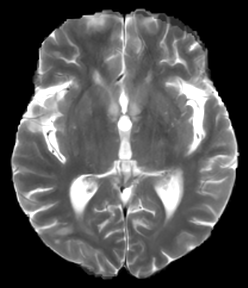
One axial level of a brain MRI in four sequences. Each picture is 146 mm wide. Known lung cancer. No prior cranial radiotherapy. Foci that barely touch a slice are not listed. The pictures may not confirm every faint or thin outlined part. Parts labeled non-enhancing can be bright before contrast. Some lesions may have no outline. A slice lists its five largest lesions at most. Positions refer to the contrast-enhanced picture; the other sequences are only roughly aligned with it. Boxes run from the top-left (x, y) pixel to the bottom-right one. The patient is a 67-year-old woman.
T2-weighted image.
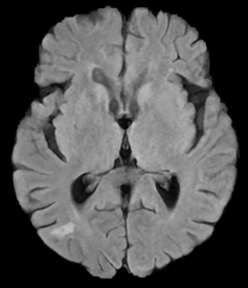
FLAIR image.
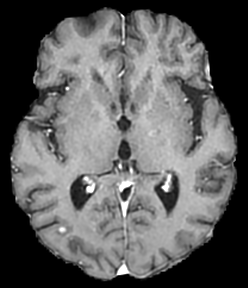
T1-weighted post-gadolinium image.
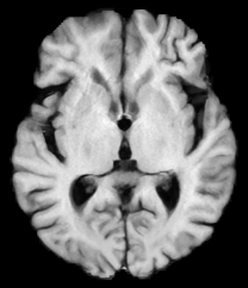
Pre-contrast T1-weighted image.
There is an enhancing lesion in the right parieto-occipital region, measuring 6 × 6 mm. T2/FLAIR-bright signal around it, in keeping with edema, spans 14 × 7 mm. In the picture: box (58, 225) to (68, 235).